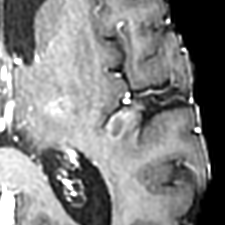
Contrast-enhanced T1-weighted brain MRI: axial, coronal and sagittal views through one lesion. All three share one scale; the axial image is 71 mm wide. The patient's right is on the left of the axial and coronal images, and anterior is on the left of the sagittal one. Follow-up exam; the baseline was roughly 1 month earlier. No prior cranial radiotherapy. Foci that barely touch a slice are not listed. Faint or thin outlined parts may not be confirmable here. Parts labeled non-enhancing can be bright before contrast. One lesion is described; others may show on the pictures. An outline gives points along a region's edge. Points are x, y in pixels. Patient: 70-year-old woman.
Axial: 11 × 8 mm, outline (121, 110) (132, 113) (133, 120) (127, 134) (113, 141) (106, 134) (106, 120).
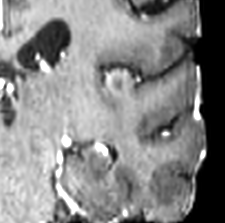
Coronal: 10 × 8 mm, outline (114, 68) (125, 68) (128, 73) (128, 90) (125, 95) (111, 95) (106, 90) (106, 76).
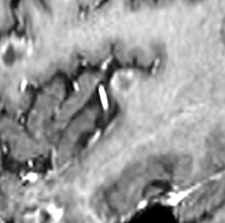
Sagittal: 10 × 9 mm, outline (120, 68) (132, 68) (139, 79) (139, 88) (132, 95) (118, 95) (113, 90) (113, 75).
{"lesion": "enhancing metastasis in the left cerebral hemisphere", "size": "11 × 8 mm axial, 8 mm high, 0.30 mL", "non-enhancing core": "12%"}